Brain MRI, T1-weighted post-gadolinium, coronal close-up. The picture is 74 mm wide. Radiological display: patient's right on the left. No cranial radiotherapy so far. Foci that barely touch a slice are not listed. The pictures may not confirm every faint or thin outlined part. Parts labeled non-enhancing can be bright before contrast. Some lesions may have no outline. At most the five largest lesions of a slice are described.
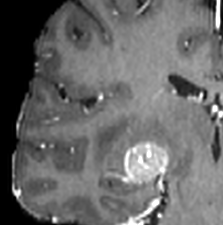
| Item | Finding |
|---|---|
| Lesion 1 | metastasis in the right cerebral hemisphere, 17 × 14 mm |